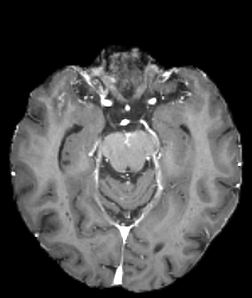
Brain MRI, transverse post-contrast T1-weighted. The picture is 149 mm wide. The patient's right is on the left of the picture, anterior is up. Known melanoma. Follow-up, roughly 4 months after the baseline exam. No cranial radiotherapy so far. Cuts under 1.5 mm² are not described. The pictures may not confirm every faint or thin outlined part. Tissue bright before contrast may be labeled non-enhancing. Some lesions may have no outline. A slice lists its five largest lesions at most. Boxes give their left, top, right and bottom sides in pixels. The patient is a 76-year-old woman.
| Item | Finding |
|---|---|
| Lesion 1 | poorly enhancing lesion in the right temporal lobe, 14 × 4 mm in two parts; parts at box left=57, top=100, right=64, bottom=115 and box left=59, top=92, right=65, bottom=99 |
| Lesion 2 | enhancing lesion in the posterior fossa, near the midline, 8 × 6 mm; box left=124, top=134, right=131, bottom=147 |